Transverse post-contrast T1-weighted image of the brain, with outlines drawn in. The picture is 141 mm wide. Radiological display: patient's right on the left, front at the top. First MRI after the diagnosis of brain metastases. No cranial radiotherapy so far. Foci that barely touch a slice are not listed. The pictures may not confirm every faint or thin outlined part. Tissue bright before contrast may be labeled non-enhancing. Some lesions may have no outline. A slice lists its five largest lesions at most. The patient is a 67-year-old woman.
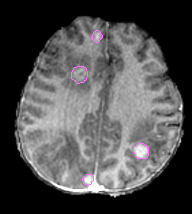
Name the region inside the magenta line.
In the right frontal lobe there is an enhancing mass, 13 × 12 mm. There is an enhancing metastasis in the right parieto-occipital region, measuring 8 × 7 mm. An enhancing metastasis in the right frontal lobe measures 8 × 7 mm. A metastasis, 12 × 11 mm, lies in the left parietal lobe.